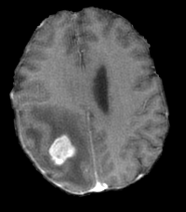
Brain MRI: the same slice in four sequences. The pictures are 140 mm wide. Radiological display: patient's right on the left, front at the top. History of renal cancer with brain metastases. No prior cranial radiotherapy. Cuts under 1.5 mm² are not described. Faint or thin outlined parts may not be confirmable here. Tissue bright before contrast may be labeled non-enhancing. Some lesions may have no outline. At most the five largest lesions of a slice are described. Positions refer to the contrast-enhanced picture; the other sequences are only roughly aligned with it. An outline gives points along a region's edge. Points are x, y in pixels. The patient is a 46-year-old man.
Contrast-enhanced T1-weighted image.
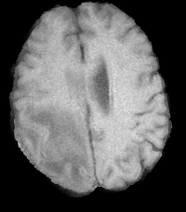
Unenhanced T1-weighted image.
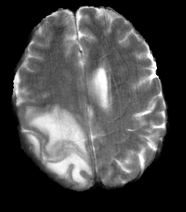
T2-weighted image.
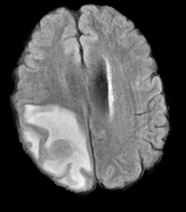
FLAIR image.
- An enhancing mass in the right frontoparietal region measures 26 × 21 mm. Bright T2/FLAIR signal (edema or treatment change) of 79 × 45 mm surrounds it. In the picture: outline 61,135 67,135 70,138 76,147 76,154 64,166 54,167 47,151 55,138.